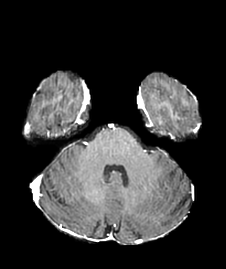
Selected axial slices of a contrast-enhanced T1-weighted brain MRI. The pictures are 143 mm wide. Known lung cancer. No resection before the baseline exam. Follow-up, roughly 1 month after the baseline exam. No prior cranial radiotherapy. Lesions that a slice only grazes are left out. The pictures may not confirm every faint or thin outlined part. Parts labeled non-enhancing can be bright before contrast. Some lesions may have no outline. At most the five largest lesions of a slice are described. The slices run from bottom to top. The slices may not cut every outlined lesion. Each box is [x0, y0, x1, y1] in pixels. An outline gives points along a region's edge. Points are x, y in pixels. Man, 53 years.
Slice 1: No metastasis is outlined at this level.
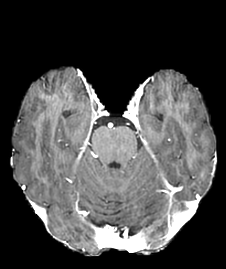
Slice 2: No lesion marked on this slice.
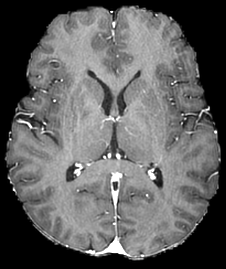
Slice 3: No metastasis is outlined at this level.
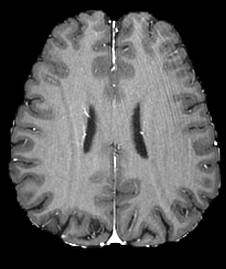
Slice 4: Metastasis in the right parieto-occipital region, 3 mm, (63, 236).
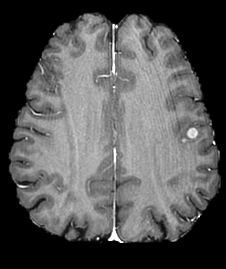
Slice 5: Enhancing lesion in the left frontoparietal region, 13 × 8 mm in two parts, parts at (184, 139) and (192, 133).
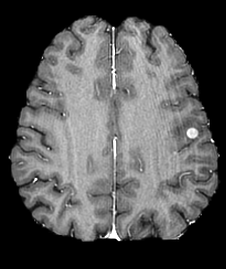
Slice 6: Lesion in the left frontoparietal region, 3 mm, (174, 153); enhancing metastasis in the left frontoparietal region, 8 × 8 mm, (192, 133).
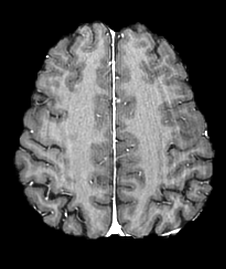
Slice 7: Lesion in the right frontal lobe, 3 mm, (47, 111); enhancing metastasis in the paramedian frontal region, 4 mm, (118, 100).
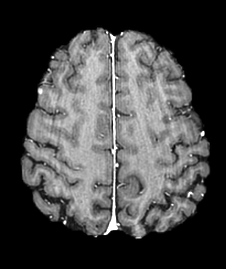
Slice 8: Metastasis at the surface of the right frontal region, 5 mm, (40, 90).
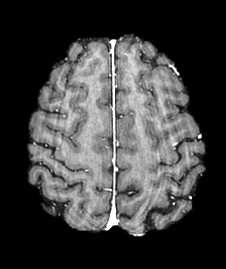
Slice 9: Enhancing metastasis in the left frontoparietal region, 5 mm, (174, 144).
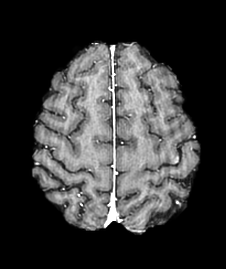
Slice 10: Enhancing metastasis in the left frontoparietal region, 5 × 4 mm, (176, 160).
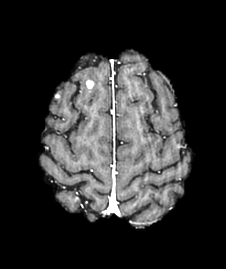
Slice 11: Enhancing nodule in the right frontal region, 4 mm, (57, 96); enhancing nodule in the right frontal lobe, 7 × 6 mm, (89, 83).
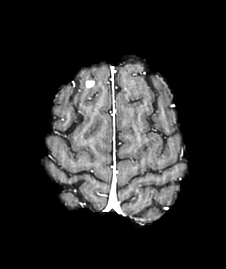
Slice 12: Enhancing nodule in the right frontal lobe, 7 × 6 mm, (89, 84).
The exam shows ten outlined metastases, 0.73 mL in all. The largest by volume, 13 × 8 mm, is in the left frontoparietal region.